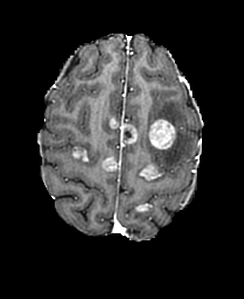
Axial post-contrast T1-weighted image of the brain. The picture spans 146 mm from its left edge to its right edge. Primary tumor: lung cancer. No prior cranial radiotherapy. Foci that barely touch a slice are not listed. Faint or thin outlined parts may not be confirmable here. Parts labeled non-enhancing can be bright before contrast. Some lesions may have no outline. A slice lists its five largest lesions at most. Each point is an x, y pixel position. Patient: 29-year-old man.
Seven lesions are outlined on this slice. A metastatic lesion, 12 × 8 mm, lies in the right frontal lobe. Position: (77, 153). There is an enhancing lesion in the right frontal lobe, measuring 11 × 10 mm. Position: (109, 164). In the left frontal lobe there is an enhancing metastasis, 14 × 10 mm. It has a non-enhancing center. Location in the picture: (130, 134). There is a metastasis in the left frontal lobe, measuring 13 × 10 mm. In the picture: (150, 172). There is a metastatic lesion in the left frontal lobe, measuring 19 × 17 mm. Location in the picture: (162, 133).